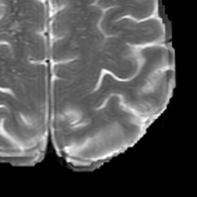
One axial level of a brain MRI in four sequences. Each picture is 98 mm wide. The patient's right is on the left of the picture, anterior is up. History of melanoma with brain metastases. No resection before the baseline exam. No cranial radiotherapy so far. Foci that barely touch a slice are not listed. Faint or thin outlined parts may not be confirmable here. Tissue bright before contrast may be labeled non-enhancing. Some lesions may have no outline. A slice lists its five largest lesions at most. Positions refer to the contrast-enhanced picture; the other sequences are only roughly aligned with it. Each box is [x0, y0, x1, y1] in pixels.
T2-weighted image.
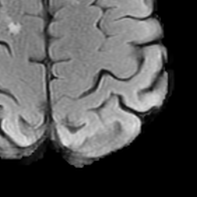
T2 FLAIR image.
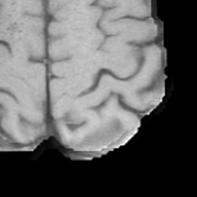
Pre-contrast T1-weighted image.
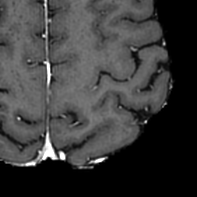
Contrast-enhanced T1-weighted image.
A metastasis in the paramedian frontoparietal region measures 10 × 2 mm. No surrounding edema is seen on this slice. In the picture: box [47, 63, 50, 83].